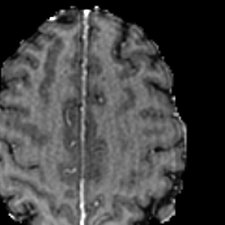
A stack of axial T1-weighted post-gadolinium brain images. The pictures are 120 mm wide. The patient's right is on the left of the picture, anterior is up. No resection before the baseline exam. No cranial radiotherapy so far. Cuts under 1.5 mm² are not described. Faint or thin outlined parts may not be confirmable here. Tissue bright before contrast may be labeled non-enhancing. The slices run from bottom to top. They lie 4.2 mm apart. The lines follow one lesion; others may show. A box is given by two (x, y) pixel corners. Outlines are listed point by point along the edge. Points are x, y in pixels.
Slice 1: the lesion has no outline here.
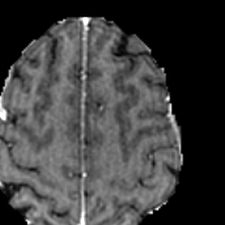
Slice 2: 26 mm long and up to 4 mm thick, outline (169, 104) (172, 105) (172, 114) (175, 116) (181, 134) (181, 151) (177, 150) (175, 132) (167, 119) (167, 106).
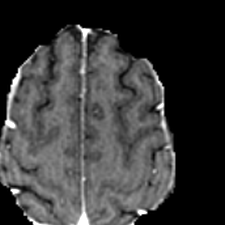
Slice 3: 80 mm from end to end in two parts, parts at box (146, 60)-(153, 69) and outline (153, 70) (157, 72) (158, 78) (164, 87) (164, 115) (166, 117) (166, 126) (174, 142) (176, 157) (176, 178) (174, 187) (156, 210) (151, 209) (154, 201) (162, 193) (164, 187) (170, 180) (170, 157) (172, 154) (170, 152) (170, 140) (164, 135) (161, 126) (158, 124) (158, 116) (161, 114) (162, 90) (150, 75).
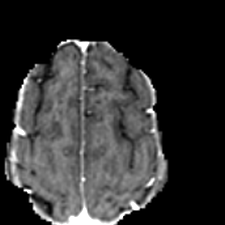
Slice 4: 73 mm from end to end in three parts, parts at outline (137, 69) (141, 69) (141, 70) (149, 77) (151, 81) (151, 84) (153, 85) (153, 87) (155, 90) (155, 94) (157, 96) (157, 103) (156, 104) (153, 104) (153, 101) (150, 98) (150, 87) (146, 84) (145, 81) (142, 80) (141, 78) (137, 75) (136, 73) and outline (161, 146) (164, 158) (168, 162) (168, 168) (166, 171) (168, 181) (162, 191) (160, 191) (144, 206) (146, 196) (154, 189) (154, 185) (157, 183) (158, 175) (161, 172) (161, 165) (158, 163) (158, 147) and box (150, 120)-(158, 137).
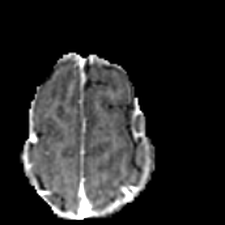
Slice 5: 39 mm from end to end in two parts, parts at outline (147, 141) (155, 148) (155, 169) (149, 175) (150, 181) (138, 194) (136, 186) (145, 168) and box (144, 122)-(145, 128).
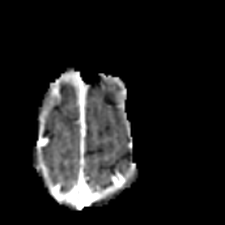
Slice 6: 10 × 4 mm, faint, box (128, 168)-(136, 185).
There is a thin, surface-based enhancing metastasis over the left frontoparietal region. It extends over 80 mm in the axial plane and 21 mm in height; volume 2.5 mL.